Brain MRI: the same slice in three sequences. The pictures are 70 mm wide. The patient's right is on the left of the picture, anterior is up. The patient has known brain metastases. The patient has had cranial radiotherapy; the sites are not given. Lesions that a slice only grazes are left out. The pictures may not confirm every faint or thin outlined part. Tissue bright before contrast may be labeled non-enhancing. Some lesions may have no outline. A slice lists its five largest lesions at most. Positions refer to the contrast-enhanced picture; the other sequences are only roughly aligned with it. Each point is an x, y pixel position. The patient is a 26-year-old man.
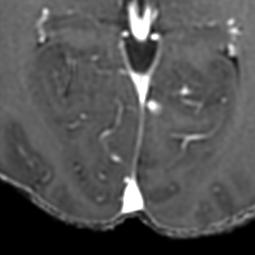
T1-weighted post-gadolinium image.
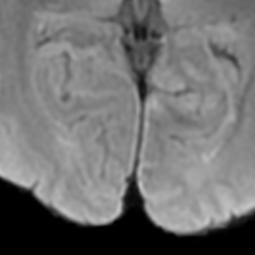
FLAIR image.
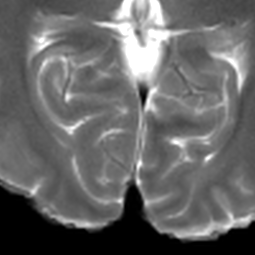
T2-weighted image.
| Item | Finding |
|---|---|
| Lesion 1 | enhancing lesion in the paramedian parieto-occipital region, 6 × 5 mm; (155, 107) |